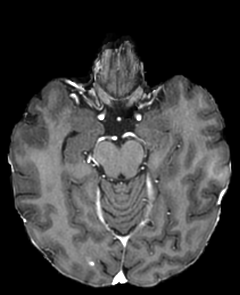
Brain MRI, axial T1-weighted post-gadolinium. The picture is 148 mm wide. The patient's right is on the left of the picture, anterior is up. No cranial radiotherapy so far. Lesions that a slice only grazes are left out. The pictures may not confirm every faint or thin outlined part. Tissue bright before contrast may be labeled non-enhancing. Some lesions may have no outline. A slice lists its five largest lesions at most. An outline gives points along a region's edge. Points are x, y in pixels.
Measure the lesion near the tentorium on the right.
About 8 × 4 mm.
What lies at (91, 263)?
There is a metastatic lesion near the tentorium on the right, measuring 8 × 4 mm. It has a part labeled non-enhancing.
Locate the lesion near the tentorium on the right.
Outline (86, 256) (91, 256) (95, 262) (93, 267) (89, 266) (88, 262) (85, 259).